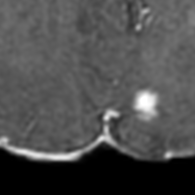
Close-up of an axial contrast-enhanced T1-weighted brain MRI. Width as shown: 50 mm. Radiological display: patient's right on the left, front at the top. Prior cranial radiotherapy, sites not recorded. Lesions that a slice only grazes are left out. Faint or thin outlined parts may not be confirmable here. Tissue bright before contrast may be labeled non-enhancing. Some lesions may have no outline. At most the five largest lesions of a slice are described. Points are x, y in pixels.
In the left medial cerebellum there is an enhancing lesion, 9 × 8 mm. Location in the picture: (145, 103).